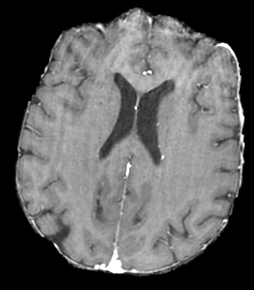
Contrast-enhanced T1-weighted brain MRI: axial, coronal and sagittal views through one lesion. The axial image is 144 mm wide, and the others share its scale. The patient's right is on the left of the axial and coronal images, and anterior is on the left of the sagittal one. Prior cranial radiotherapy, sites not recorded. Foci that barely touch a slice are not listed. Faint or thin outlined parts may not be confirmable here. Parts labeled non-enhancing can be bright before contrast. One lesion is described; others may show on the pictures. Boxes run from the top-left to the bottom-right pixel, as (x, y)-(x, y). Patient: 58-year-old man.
Axial: 5 mm, faint, box (17, 183)-(22, 191).
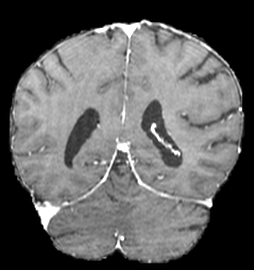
Coronal: 3 mm, faint, box (17, 86)-(22, 90).
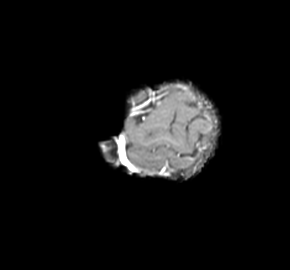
Sagittal: 4 mm, box (182, 86)-(189, 90).
{"lesion": "enhancing lesion in the right parietal lobe", "size": "5 mm axial, 2 mm high, 0.02 mL"}